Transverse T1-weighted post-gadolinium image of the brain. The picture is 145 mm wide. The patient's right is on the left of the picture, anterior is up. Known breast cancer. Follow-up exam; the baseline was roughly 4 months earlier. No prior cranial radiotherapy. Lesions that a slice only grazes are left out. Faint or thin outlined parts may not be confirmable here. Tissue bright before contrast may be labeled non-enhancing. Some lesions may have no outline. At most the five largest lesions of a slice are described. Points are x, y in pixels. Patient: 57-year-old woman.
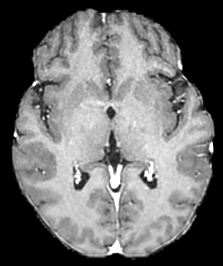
- A plaque-like enhancing deposit over the right parieto-occipital region measures 34 mm from end to end in three parts. Its enhancement is faint at this level. Location in the picture: parts at (45, 220) and (57, 234) and (73, 247).
- A plaque-like enhancing deposit over the left parieto-occipital region measures 36 mm from end to end in six parts. It barely stands out from the surrounding brain here. Location in the picture: largest parts at (172, 239) and (188, 223) and (191, 212).
- There is a lesion in the left cerebral hemisphere, measuring 2 mm. It is faint on this slice. Position: (199, 198).
- There is a poorly enhancing lesion in the left temporal lobe, measuring 8 × 2 mm in two parts. Position: parts at (204, 187) and (207, 179).